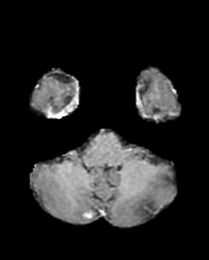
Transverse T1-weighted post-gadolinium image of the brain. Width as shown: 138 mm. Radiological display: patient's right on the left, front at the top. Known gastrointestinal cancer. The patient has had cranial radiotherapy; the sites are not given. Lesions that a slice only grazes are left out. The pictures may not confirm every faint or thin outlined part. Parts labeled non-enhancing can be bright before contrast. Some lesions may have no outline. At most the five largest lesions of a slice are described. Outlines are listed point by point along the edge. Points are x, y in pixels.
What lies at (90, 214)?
There is a metastasis in the right cerebellar hemisphere, measuring 9 × 6 mm.
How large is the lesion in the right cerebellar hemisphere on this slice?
About 9 × 6 mm.